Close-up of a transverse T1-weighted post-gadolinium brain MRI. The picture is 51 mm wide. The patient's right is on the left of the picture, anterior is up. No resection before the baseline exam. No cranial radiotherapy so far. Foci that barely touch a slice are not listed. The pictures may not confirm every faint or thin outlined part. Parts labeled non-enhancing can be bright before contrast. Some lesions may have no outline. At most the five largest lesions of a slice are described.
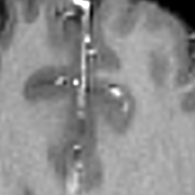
A metastasis, 4 mm, lies in the left frontal lobe.